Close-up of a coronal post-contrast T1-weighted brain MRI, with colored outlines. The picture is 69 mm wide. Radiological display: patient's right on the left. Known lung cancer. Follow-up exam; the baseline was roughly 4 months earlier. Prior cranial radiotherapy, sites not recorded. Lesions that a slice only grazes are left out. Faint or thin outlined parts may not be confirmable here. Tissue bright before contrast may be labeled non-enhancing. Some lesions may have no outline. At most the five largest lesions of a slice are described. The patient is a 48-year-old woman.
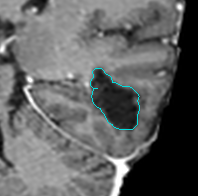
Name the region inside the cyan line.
There is a surgical cavity in the left temporal lobe, 25 × 15 mm on this slice.